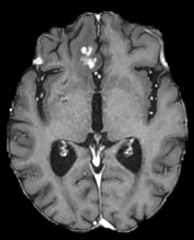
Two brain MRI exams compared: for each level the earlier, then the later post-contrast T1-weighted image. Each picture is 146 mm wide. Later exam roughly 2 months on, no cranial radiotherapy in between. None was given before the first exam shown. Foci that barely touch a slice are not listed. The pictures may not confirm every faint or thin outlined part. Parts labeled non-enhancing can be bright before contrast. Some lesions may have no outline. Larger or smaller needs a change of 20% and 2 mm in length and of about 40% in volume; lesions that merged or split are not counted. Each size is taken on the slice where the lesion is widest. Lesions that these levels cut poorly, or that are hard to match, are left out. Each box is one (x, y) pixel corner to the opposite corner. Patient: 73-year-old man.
Level 1, earlier: lesion in the right cerebral hemisphere, 20 mm.
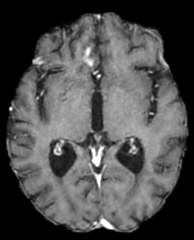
Level 1, later: the lesion in the right cerebral hemisphere has shrunk from 20 to 16 mm (volume 1.1 to 0.59 mL).
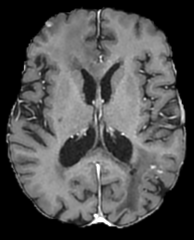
Level 2, earlier: lesion in the left temporoparietal region, 11 mm, parts at box (150, 165) to (157, 169) and box (158, 170) to (163, 173); lesion in the right frontal lobe, 6 mm, box (46, 21) to (52, 27).
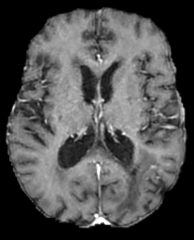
Level 2, later: the lesion in the left temporoparietal region has a volume of 0.03 mL, previously 0.20 mL, box (150, 165) to (155, 168); the lesion in the right frontal lobe has no outline now; it measured 6 mm.
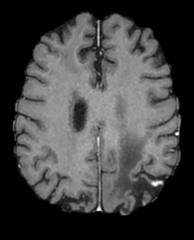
Level 3, earlier: lesion in the left parietal lobe, 9 mm.
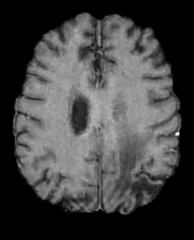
Level 3, later: the lesion in the left parietal lobe is no longer outlined (previously 9 mm).
Findings: Among the lesions described: one smaller and two no longer outlined.